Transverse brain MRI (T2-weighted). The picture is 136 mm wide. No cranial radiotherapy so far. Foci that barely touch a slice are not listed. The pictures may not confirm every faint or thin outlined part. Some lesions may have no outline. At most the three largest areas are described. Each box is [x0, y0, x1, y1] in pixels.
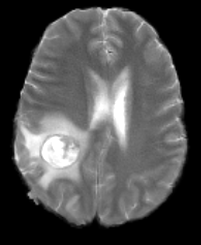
- Edema of 55 × 50 mm surrounds a 28 × 26 mm lesion in the right frontoparietal region. Extent of the bright signal: box [21, 115, 90, 191].
- An area of bright signal 13 × 9 mm across, edema or treatment change, touches no outlined lesion on this slice. Extent of the bright signal: box [66, 197, 80, 215].